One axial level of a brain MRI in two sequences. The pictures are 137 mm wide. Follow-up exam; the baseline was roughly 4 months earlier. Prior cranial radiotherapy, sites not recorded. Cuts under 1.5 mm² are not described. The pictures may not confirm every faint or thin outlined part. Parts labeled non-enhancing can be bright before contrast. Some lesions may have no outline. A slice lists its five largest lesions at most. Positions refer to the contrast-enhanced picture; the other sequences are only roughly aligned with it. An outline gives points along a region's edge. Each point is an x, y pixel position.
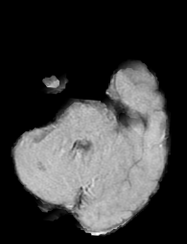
Pre-contrast T1-weighted image.
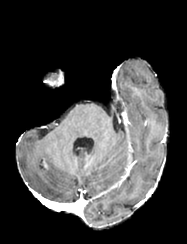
T1-weighted post-gadolinium image.
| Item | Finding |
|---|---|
| Lesion 1 | enhancing lesion in the right cerebellar hemisphere, 10 × 4 mm; outline (43, 158) (45, 158) (45, 161) (49, 165) (49, 171) (44, 169) (43, 167) (42, 164) |